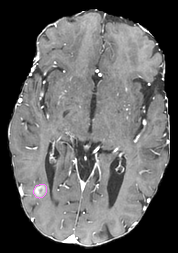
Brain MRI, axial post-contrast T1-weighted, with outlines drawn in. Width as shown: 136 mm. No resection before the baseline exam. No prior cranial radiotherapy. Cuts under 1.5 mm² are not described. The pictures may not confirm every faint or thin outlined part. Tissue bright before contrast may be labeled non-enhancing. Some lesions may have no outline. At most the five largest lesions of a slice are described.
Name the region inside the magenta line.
There is a metastasis in the right temporo-occipital region, measuring 11 × 9 mm.